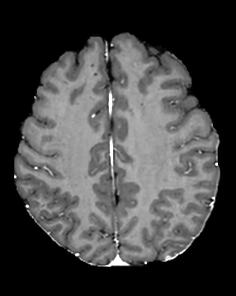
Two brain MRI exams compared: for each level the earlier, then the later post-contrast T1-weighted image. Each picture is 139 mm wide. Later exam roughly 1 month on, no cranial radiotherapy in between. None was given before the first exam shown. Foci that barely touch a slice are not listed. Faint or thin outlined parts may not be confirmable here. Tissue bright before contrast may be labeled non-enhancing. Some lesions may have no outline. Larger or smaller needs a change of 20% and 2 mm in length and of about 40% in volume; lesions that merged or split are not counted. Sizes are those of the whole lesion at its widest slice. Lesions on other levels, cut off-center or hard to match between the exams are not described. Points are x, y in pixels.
Level 1, earlier: lesion in the left parieto-occipital region, 4 mm, (168, 256).
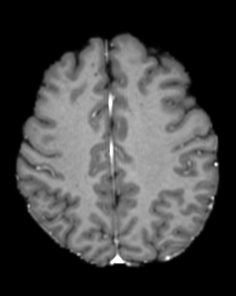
Level 1, later: the lesion in the left parieto-occipital region measures 5 mm against 4 mm before (volume 0.02 to 0.03 mL), (167, 258).
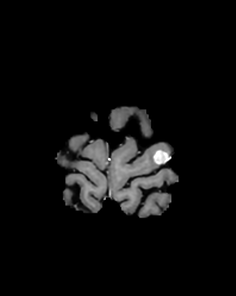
Level 2, earlier: lesion in the left frontoparietal region, 10 mm, (160, 157).
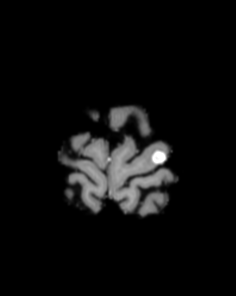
Level 2, later: the lesion in the left frontoparietal region measures about the same, 10 mm, (158, 157).
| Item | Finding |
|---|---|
| Changes | one stable |